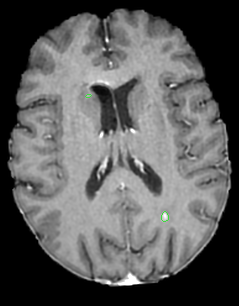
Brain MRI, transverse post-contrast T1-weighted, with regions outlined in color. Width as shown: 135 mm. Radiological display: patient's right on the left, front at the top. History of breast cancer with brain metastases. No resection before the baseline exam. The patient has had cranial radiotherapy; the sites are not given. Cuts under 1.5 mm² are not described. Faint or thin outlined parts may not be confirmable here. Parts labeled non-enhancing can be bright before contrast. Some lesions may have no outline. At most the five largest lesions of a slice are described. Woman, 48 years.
Green: tumor.
- Two metastases lie at this level.
- There is a faint lesion in the right cerebral hemisphere, measuring 3 mm.
- An enhancing nodule, 5 × 4 mm, lies in the left parietal lobe.